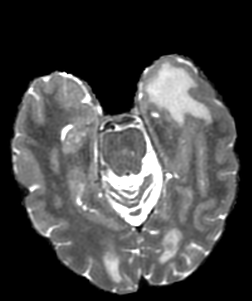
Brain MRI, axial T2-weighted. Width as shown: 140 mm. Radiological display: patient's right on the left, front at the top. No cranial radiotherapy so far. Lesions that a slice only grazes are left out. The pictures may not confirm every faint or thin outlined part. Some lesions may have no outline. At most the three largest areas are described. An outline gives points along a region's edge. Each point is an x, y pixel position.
Edema of 43 × 28 mm is seen at this level, with no outlined lesion in it. Extent of the bright signal: outline 166,61 183,66 197,81 193,95 210,107 213,121 209,125 188,115 181,128 147,99 147,82. A lesion of 7 × 6 mm in the right occipital lobe has surrounding bright signal, in keeping with edema, over 21 × 11 mm. Extent of the bright signal: outline 108,248 113,248 121,260 123,278 119,285 109,279 109,276 103,267 103,254. Bright signal of 22 × 12 mm, in keeping with edema, lies around a 7 × 6 mm lesion near the tentorium on the left. Extent of the bright signal: outline 174,226 181,231 182,238 180,250 175,259 162,264 160,263 160,254 162,252 162,249 171,250 175,246 174,243 170,239 162,245 162,238 166,233 166,230.